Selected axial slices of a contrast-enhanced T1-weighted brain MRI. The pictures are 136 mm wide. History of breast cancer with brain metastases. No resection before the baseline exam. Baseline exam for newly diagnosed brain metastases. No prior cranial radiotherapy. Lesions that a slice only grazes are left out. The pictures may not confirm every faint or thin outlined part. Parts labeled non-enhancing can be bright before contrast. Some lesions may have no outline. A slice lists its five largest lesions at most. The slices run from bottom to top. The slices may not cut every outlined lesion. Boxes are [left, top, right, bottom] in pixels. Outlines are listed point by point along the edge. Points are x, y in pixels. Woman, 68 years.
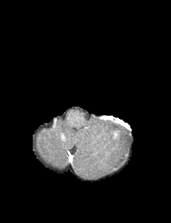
Slice 1: Metastasis in the right medial cerebellum, 8 × 4 mm; enhancing metastasis in the left cerebellar hemisphere, 7 × 5 mm.
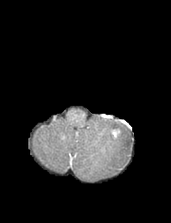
Slice 2: Metastatic lesion in the right medial cerebellum, 3 mm; enhancing nodule in the left cerebellar hemisphere, 8 × 8 mm.
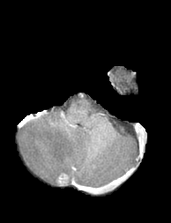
Slice 3: Enhancing lesion in the right cerebellar hemisphere, 12 × 10 mm; faint lesion in the left cerebellar hemisphere, 3 mm, (94, 166).
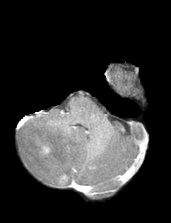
Slice 4: Enhancing metastasis in the right cerebellar hemisphere, 9 × 8 mm; poorly enhancing lesion in the right cerebellar hemisphere, 9 × 8 mm, (64, 178); poorly enhancing lesion in the left cerebellar hemisphere, 6 × 4 mm, (91, 167).
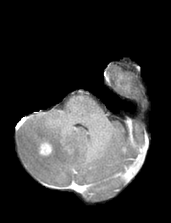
Slice 5: Enhancing mass in the right cerebellar hemisphere, 13 × 12 mm; lesion near the tentorium on the left, 7 × 5 mm, (124, 148).
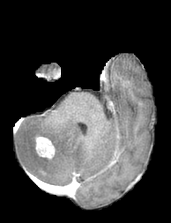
Slice 6: Enhancing lesion in the right cerebellar hemisphere, 22 × 16 mm; lesion in the right cerebellar hemisphere, 7 × 4 mm, (43, 173).
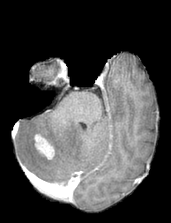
Slice 7: Metastasis in the right cerebellar hemisphere, 25 × 13 mm.
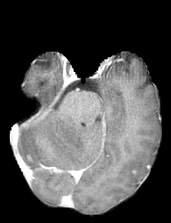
Slice 8: Poorly enhancing lesion near the tentorium on the right, 9 × 6 mm, (28, 156); enhancing nodule in the left temporo-occipital region, 5 mm.
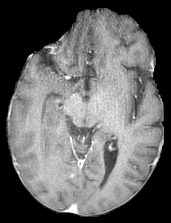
Slice 9: Metastasis in the paramedian occipital region, 4 mm.
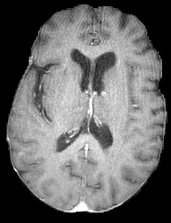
Slice 10: Faint lesion in the right temporoparietal region, 3 mm, (20, 153).
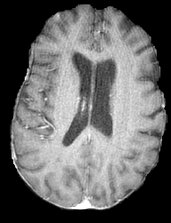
Slice 11: Metastasis in the right frontal lobe, 5 × 4 mm.
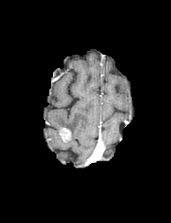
Slice 12: Metastatic lesion in the right frontoparietal region, 13 × 10 mm.
Outlined metastases on these slices: 13. The largest by volume lies in the right cerebellar hemisphere and measures 25 × 13 mm.